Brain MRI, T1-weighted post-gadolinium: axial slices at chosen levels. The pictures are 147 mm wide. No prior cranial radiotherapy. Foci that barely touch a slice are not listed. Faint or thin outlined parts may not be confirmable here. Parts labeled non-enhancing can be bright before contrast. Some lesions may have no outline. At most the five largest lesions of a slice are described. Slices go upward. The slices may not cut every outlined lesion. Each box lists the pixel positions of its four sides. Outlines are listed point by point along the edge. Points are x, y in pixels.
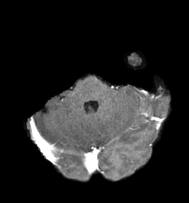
Slice 1: No lesion marked on this slice.
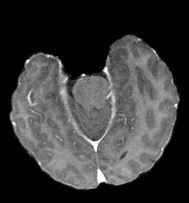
Slice 2: No metastasis recorded here.
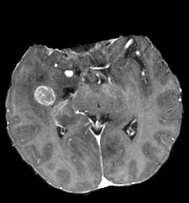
Slice 3: Enhancing lesion in the right cerebral hemisphere, 19 × 17 mm.
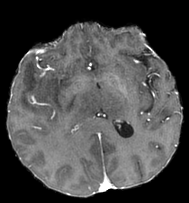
Slice 4: No lesion marked on this slice.
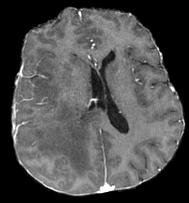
Slice 5: No metastasis is outlined at this level.
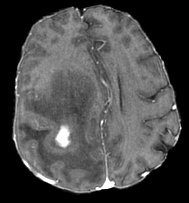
Slice 6: Enhancing metastasis in the right frontoparietal region, 22 × 15 mm.
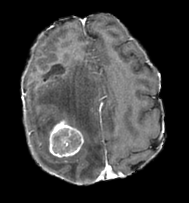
Slice 7: Enhancement along the surgical cavity in the right frontal lobe, 20 × 10 mm in two parts, parts at outline (38, 79) (40, 79) (42, 82) (45, 82) (49, 80) (49, 82) (38, 89) (35, 89) (36, 84) (39, 82) and outline (50, 68) (49, 72) (47, 72) (43, 74) (43, 71) (45, 72); metastasis in the right frontoparietal region, 34 × 29 mm; surgical cavity in the right frontal lobe, 22 × 11 mm.
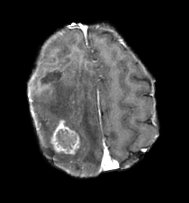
Slice 8: Enhancement along the surgical cavity in the right frontal lobe, 13 mm long and up to 5 mm thick, outline (41, 78) (40, 81) (42, 86) (44, 86) (48, 84) (50, 84) (50, 87) (49, 89) (45, 89) (40, 95) (35, 93) (38, 88) (37, 82); enhancing mass in the right frontoparietal region, 30 × 24 mm; enhancement along the surgical cavity in the right frontal lobe, 8 × 2 mm, outline (56, 67) (59, 67) (59, 69) (56, 69) (54, 70) (53, 72) (50, 72) (50, 70) (54, 69); surgical cavity in the right frontal lobe, 22 × 10 mm.
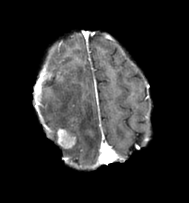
Slice 9: Enhancement along the surgical cavity in the right frontal lobe, 4 mm, box left=47, top=89, right=50, bottom=94; enhancing mass in the right frontoparietal region, 20 × 17 mm; enhancement along the surgical cavity in the right frontal lobe, 8 × 6 mm; surgical cavity in the right frontal lobe, 16 × 7 mm.
Findings: Number of metastases: two; total tumor volume 16 mL. The largest by volume lies in the right frontoparietal region and measures 34 × 29 mm. Surgical cavity in the right frontal lobe, 24 × 10 mm, with 0.91 mL of enhancing tissue at its margin.
Impression: Multiple brain metastases.